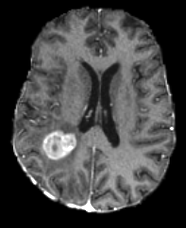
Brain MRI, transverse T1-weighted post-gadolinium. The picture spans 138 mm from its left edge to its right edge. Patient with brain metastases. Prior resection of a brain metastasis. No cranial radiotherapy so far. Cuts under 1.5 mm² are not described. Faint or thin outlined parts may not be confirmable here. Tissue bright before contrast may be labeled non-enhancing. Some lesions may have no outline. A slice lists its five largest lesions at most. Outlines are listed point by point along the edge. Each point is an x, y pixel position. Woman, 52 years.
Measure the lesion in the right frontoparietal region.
About 26 × 22 mm.
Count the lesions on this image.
One: 26 × 22 mm in the right frontoparietal region.